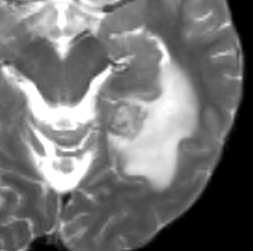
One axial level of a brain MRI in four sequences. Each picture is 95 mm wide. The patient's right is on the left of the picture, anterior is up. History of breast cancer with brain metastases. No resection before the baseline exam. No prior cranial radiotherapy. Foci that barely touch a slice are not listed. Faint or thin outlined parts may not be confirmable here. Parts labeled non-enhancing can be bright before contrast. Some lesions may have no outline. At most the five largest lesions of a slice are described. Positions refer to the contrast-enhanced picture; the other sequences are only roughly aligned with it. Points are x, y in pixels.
T2-weighted image.
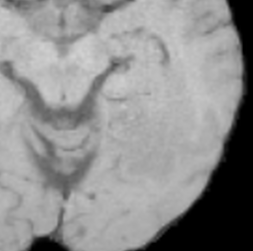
Pre-contrast T1-weighted image.
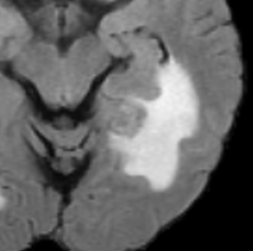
FLAIR image.
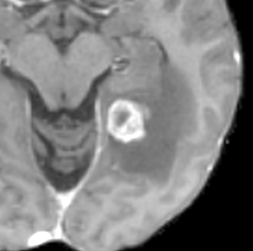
Post-contrast T1-weighted image.
- A metastasis, 19 × 19 mm, lies near the tentorium on the left. It has a non-enhancing center. Surrounding edema measures 51 × 33 mm on this slice. Location in the picture: (125, 118).